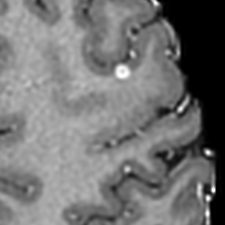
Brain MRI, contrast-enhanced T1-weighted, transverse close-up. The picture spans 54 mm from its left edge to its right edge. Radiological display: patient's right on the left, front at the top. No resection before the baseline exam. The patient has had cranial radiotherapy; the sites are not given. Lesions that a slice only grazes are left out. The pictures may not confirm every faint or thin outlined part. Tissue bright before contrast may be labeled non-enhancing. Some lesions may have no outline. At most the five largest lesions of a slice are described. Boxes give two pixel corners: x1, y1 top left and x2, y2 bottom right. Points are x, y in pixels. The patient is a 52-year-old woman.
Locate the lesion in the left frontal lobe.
Box x1=116 y1=63 x2=131 y2=80.
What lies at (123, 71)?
In the left frontal lobe there is an enhancing metastasis, 4 mm.